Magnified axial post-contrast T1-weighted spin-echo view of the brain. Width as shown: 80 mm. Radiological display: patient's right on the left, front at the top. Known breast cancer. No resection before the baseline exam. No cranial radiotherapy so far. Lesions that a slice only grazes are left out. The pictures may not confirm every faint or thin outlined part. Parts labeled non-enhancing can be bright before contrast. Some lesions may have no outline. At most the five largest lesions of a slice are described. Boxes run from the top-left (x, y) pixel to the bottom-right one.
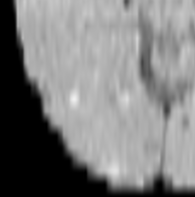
{"lesion 1": "faint lesion in the right occipital lobe, 8 × 7 mm; box (109, 164) to (126, 179)"}